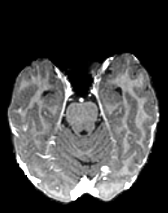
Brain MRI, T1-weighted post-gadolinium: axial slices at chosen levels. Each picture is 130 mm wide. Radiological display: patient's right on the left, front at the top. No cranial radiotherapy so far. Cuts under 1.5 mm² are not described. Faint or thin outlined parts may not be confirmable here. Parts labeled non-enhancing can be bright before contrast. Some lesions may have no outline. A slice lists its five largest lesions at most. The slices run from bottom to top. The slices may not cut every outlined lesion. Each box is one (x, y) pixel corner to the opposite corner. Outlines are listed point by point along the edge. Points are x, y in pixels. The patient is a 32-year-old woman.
Slice 1: Metastasis in the right temporal lobe, 3 mm.
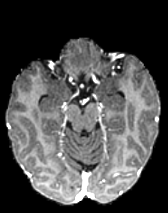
Slice 2: Enhancing lesion near the tentorium on the left, 6 × 2 mm.
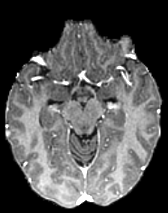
Slice 3: Enhancing lesion in the right temporal lobe, 8 × 5 mm.
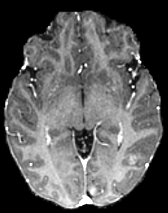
Slice 4: Enhancing metastasis in the paramedian occipital region, 7 × 6 mm; enhancing lesion in the left temporo-occipital region, 9 × 8 mm.
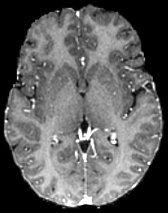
Slice 5: Enhancing nodule in the right occipital lobe, 6 × 5 mm.
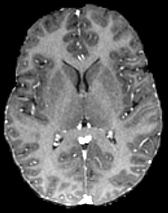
Slice 6: Enhancing nodule in the right temporal lobe, 2 mm.
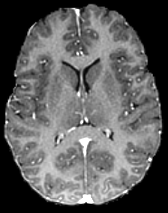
Slice 7: Faint lesion in the right deep gray matter, 2 mm, box (54, 101) to (56, 103).
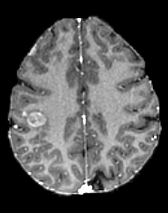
Slice 8: Enhancing lesion in the right frontoparietal region, 20 × 14 mm; enhancing nodule in the right frontal lobe, 8 × 6 mm.
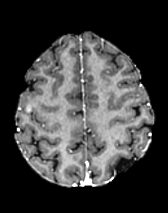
Slice 9: Metastasis in the right frontal lobe, 9 × 7 mm.
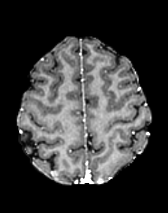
Slice 10: Enhancing metastasis in the right parietal lobe, 7 × 5 mm.
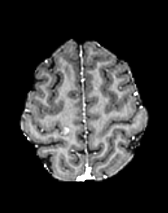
Slice 11: Enhancing nodule in the right frontoparietal region, 7 × 6 mm.
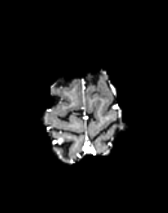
Slice 12: Enhancing lesion in the right frontoparietal region, 7 × 6 mm.
Number of metastases: 14; total tumor volume 2.4 mL. The largest by volume, 20 × 14 mm, is in the right frontoparietal region.